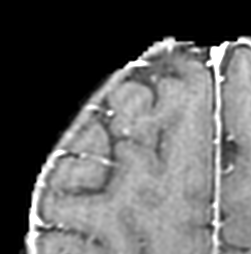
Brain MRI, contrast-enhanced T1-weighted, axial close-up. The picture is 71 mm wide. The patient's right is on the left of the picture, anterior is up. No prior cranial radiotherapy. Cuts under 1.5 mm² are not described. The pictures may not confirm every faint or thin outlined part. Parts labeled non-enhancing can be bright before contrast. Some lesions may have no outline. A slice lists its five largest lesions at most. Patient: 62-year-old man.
- There is an enhancing nodule in the right frontal lobe, measuring 3 mm.